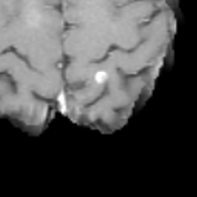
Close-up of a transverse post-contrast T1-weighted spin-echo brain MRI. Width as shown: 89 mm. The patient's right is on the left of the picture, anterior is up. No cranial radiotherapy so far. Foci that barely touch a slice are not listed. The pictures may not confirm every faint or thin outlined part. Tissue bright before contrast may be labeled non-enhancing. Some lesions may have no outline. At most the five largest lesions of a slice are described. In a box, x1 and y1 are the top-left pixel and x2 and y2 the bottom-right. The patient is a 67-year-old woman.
A poorly enhancing lesion, 13 × 11 mm, lies in the right frontoparietal region. Position: box x1=24 y1=1 x2=46 y2=28. There is a lesion in the left frontoparietal region, measuring 8 × 7 mm. It has a part labeled non-enhancing. Position: box x1=94 y1=69 x2=110 y2=84.